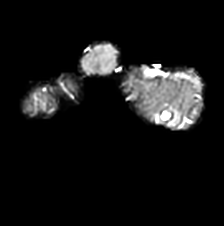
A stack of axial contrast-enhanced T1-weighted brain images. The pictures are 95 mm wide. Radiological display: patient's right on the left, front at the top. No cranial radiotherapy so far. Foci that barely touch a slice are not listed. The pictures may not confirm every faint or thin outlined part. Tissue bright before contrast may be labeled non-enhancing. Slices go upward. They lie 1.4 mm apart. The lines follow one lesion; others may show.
Slice 1: the lesion has no outline here.
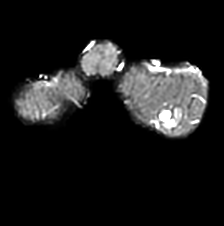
Slice 2: 4 mm, with a part labeled non-enhancing.
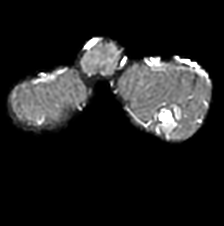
Slice 3: 10 × 5 mm in two parts, with a part labeled non-enhancing.
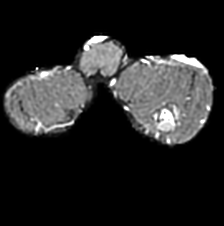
Slice 4: 10 × 7 mm, with a part labeled non-enhancing.
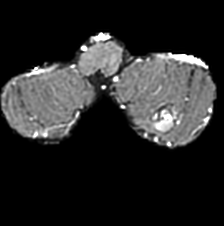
Slice 5: 12 × 10 mm, with a part labeled non-enhancing.
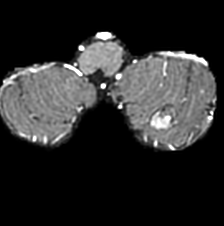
Slice 6: 16 × 12 mm, with a part labeled non-enhancing.
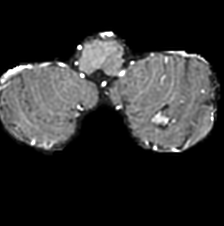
Slice 7: 14 × 11 mm, with a part labeled non-enhancing.
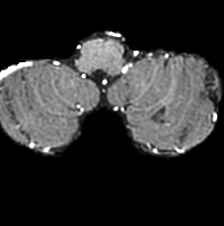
Slice 8: 10 × 10 mm, with a part labeled non-enhancing.
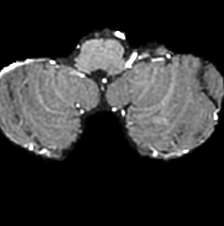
Slice 9: 9 × 8 mm, with a part labeled non-enhancing.
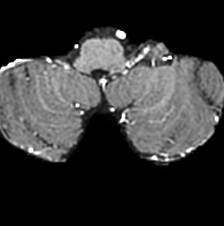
Slice 10: 8 × 4 mm, with a part labeled non-enhancing.
- The images show a metastasis in the left cerebellar hemisphere.
- Overall size: 16 × 12 mm axially, 12 mm craniocaudally; volume 0.70 mL.
- The part labeled non-enhancing makes up 96% of its volume.